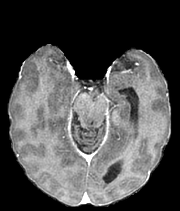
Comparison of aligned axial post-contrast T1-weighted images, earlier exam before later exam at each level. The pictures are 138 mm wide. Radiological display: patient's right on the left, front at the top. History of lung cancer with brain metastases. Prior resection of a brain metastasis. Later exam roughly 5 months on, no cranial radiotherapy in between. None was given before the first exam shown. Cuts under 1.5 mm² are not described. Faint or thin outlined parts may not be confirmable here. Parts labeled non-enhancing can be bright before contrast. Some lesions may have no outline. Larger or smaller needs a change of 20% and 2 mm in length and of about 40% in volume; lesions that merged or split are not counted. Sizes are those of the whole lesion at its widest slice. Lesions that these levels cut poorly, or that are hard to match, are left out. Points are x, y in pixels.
Level 1, earlier: no lesion outlined.
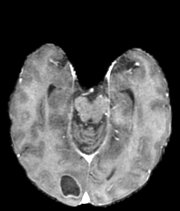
Level 1, later: the lesion near the tentorium on the right is new, measuring 23 mm, (69, 187).
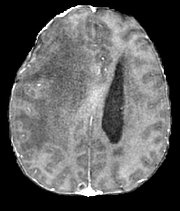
Level 2, earlier: lesion in the right parieto-occipital region, 8 mm, (82, 186).
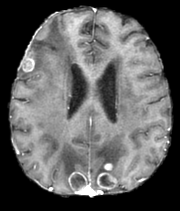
Level 2, later: the lesion in the right parieto-occipital region is larger: 24 mm, previously 8 mm, (78, 182).
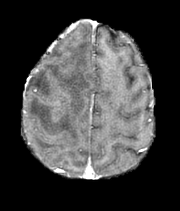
Level 3, earlier: no lesion outlined.
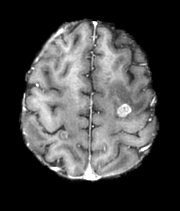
Level 3, later: the lesion in the left frontal lobe was not there before and measures 12 mm, (124, 110); the lesion in the right frontoparietal region is new, measuring 8 mm, (63, 134).
{"changes": "one larger, three new"}